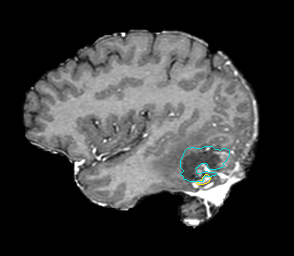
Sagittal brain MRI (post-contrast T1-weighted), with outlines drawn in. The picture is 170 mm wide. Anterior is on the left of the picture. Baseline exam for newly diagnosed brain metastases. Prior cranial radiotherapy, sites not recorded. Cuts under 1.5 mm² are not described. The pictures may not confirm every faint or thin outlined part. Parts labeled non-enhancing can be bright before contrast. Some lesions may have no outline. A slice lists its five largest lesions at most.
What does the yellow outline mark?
Enhancing tissue at the cavity margin, 8 × 4 mm, lies in the right temporal lobe.
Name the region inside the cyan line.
Postoperative cavity in the right temporal lobe, 31 × 20 mm.